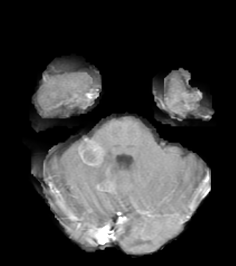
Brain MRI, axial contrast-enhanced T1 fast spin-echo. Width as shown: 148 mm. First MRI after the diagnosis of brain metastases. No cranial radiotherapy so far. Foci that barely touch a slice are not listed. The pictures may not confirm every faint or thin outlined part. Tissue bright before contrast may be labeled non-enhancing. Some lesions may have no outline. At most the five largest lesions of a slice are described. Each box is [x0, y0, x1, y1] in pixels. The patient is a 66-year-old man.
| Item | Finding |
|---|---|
| Lesion 1 | lesion in the right temporal lobe, 12 × 8 mm, faint; box [42, 97, 57, 115] |
| Lesion 2 | lesion near the tentorium on the right, 16 × 14 mm; box [79, 141, 102, 165] |
| Lesion 3 | poorly enhancing lesion in the right posterior fossa, 2 mm; box [103, 188, 105, 190] |